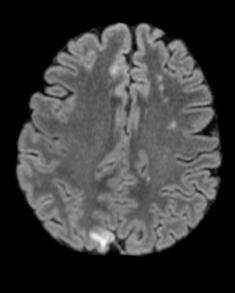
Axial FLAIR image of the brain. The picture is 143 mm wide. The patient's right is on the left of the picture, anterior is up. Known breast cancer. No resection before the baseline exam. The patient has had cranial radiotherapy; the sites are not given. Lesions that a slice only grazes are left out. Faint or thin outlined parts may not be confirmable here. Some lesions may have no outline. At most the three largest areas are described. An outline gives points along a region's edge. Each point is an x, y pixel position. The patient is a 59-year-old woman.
Bright signal of 16 × 10 mm, edema or treatment change, lies around an 8 × 8 mm lesion in the right parieto-occipital region. Extent of the bright signal: outline (98, 229) (103, 229) (101, 237) (108, 242) (110, 241) (106, 251) (99, 251) (90, 239) (91, 230).